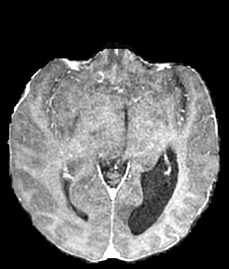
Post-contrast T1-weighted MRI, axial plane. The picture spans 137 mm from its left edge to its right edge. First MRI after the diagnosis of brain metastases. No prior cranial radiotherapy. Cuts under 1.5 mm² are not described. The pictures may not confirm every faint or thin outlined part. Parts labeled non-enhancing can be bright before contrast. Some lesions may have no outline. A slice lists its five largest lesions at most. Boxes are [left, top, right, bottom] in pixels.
{"lesion 1": "enhancing nodule in the right frontal lobe, 7 × 6 mm, rim-enhancing; box [95, 72, 104, 83]"}